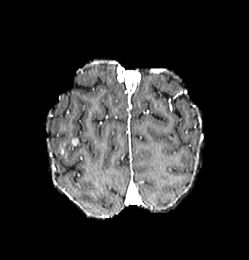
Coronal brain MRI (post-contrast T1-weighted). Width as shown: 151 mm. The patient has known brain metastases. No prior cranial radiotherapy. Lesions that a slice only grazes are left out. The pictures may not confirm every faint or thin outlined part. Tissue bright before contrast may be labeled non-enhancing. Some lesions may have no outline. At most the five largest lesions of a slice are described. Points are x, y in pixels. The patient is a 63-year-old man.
Findings: This slice shows three metastases. There is an enhancing lesion in the right parieto-occipital region, measuring 3 mm. In the picture: (62, 152). There is a metastasis in the right parieto-occipital region, measuring 7 × 5 mm. In the picture: (75, 142). There is a lesion in the left parieto-occipital region, measuring 4 mm. Position: (172, 136).
Impression: Multiple brain metastases.